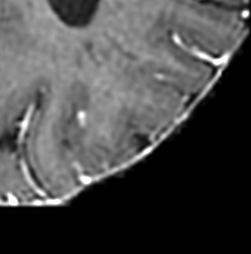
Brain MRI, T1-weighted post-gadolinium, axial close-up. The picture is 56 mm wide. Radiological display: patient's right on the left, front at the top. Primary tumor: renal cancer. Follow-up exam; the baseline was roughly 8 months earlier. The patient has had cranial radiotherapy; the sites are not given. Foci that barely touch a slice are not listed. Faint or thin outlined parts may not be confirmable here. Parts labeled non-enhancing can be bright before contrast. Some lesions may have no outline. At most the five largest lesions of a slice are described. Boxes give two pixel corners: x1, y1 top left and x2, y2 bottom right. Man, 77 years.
- An enhancing metastasis, 4 mm, lies in the left parieto-occipital region. In the picture: box x1=77 y1=112 x2=87 y2=127.